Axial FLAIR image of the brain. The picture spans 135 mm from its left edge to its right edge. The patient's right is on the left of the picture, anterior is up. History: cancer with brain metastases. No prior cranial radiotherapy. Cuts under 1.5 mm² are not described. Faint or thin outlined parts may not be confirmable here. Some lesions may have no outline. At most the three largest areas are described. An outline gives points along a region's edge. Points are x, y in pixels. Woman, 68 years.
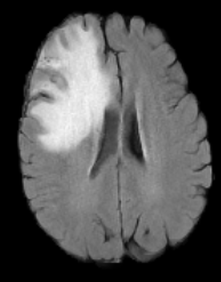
Edema of 83 × 50 mm is seen at this level, with no outlined lesion in it. Extent of the bright signal: outline (74, 22) (81, 22) (85, 28) (93, 24) (97, 29) (101, 41) (98, 55) (102, 68) (113, 78) (113, 98) (103, 112) (97, 135) (91, 134) (76, 150) (50, 153) (38, 142) (36, 136) (41, 127) (28, 112) (33, 103) (49, 100) (50, 97) (41, 91) (30, 94) (30, 89) (49, 42).